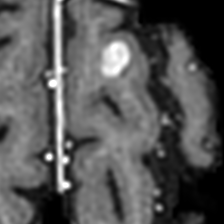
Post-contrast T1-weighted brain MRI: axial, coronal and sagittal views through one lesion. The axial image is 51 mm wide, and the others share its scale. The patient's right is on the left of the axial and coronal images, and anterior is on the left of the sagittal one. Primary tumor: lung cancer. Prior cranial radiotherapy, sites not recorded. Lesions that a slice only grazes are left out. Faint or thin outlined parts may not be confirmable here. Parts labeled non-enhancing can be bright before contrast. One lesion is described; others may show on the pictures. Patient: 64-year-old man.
Axial: 10 × 7 mm.
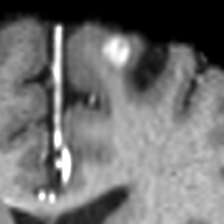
Coronal: 8 × 7 mm.
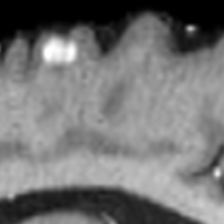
Sagittal: 10 × 8 mm.
The images show an enhancing lesion in the left frontal lobe. Overall size: 10 × 7 mm axially, 8 mm craniocaudally; volume 0.24 mL.